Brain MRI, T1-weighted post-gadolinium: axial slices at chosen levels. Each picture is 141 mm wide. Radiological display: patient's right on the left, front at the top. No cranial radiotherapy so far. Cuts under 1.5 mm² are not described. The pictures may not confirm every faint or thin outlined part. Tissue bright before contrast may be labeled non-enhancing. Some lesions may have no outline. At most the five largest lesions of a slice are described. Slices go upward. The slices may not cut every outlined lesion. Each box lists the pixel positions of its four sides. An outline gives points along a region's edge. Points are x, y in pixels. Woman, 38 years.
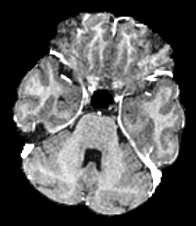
Slice 1: No lesion marked on this slice.
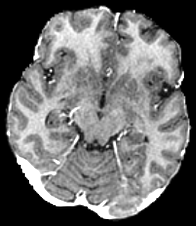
Slice 2: No metastasis is outlined at this level.
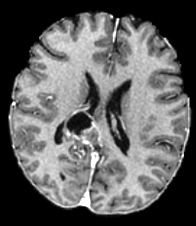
Slice 3: Enhancement along the surgical cavity in the right cerebral hemisphere, 3 mm, box left=67, top=132, right=71, bottom=135; enhancement along the surgical cavity in the right parieto-occipital region, 12 × 8 mm, outline (78, 149) (84, 149) (85, 156) (81, 161) (72, 162) (70, 155) (73, 158) (76, 159) (78, 157) (74, 152) (76, 152); enhancing tissue at the cavity margin in the right parietal lobe, 3 mm, box left=74, top=146, right=77, bottom=149; enhancement along the surgical cavity in the right cerebral hemisphere, 3 mm, box left=75, top=135, right=78, bottom=138; enhancement along the surgical cavity near the midline, 13 × 3 mm in two parts, parts at outline (92, 121) (94, 122) (94, 124) (92, 124) and (99, 131); surgical cavity in the right cerebral hemisphere, 31 × 19 mm; parts at outline (82, 111) (90, 117) (92, 123) (99, 129) (99, 149) (88, 148) (80, 141) (78, 135) (72, 136) (68, 132) (68, 120) and outline (72, 153) (75, 153) (75, 154) (78, 156) (78, 159) (72, 158).
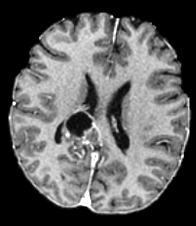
Slice 4: Enhancing tissue at the cavity margin in the right cerebral hemisphere, 5 mm, box left=65, top=132, right=70, bottom=138; enhancing tissue at the cavity margin in the right parieto-occipital region, 12 × 8 mm in two parts, parts at outline (70, 155) (74, 159) (77, 159) (77, 161) (72, 162) (70, 159) and outline (81, 149) (84, 149) (85, 150) (85, 156) (84, 157) (84, 158) (80, 160) (79, 159) (78, 159) (78, 157) (76, 155) (75, 155) (75, 154) (74, 152) (78, 152) (79, 153) (80, 153) (80, 154) (81, 155) (83, 153) (82, 152) (81, 152); enhancing tissue at the cavity margin in the right parietal lobe, 3 mm, box left=74, top=146, right=77, bottom=149; enhancing tissue at the cavity margin near the midline, 11 mm long and up to 2 mm thick, (94, 124); surgical cavity in the right cerebral hemisphere, 32 × 25 mm; parts at outline (78, 110) (84, 111) (91, 117) (94, 125) (99, 130) (100, 135) (100, 145) (97, 149) (91, 149) (89, 146) (83, 144) (81, 147) (83, 155) (74, 152) (77, 147) (71, 143) (70, 135) (64, 128) (68, 117) (71, 114) (76, 113) and outline (72, 152) (79, 159) (71, 160).
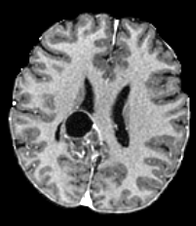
Slice 5: Enhancing tissue at the cavity margin in the right cerebral hemisphere, 3 mm, box left=65, top=135, right=68, bottom=138; enhancing tissue at the cavity margin in the right parieto-occipital region, 15 × 12 mm in three parts, parts at outline (70, 156) (71, 157) (73, 159) (75, 159) (75, 161) (71, 161) (71, 160) (70, 159) and (72, 144) and outline (81, 148) (83, 148) (85, 150) (85, 155) (83, 159) (78, 159) (78, 157) (76, 155) (72, 155) (71, 150) (75, 150) (75, 152) (76, 153) (82, 153) (83, 152) (83, 150); enhancement along the surgical cavity in the right cerebral hemisphere, 3 mm, box left=83, top=143, right=87, bottom=145; surgical cavity in the right cerebral hemisphere, 32 × 23 mm; parts at outline (77, 110) (87, 113) (99, 129) (100, 146) (97, 149) (93, 149) (82, 140) (81, 149) (83, 153) (75, 153) (74, 143) (65, 133) (64, 123) (67, 117) and outline (72, 155) (77, 155) (78, 159) (76, 158) (72, 158).
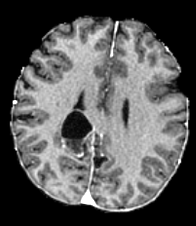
Slice 6: Enhancing tissue at the cavity margin in the right parieto-occipital region, 21 × 8 mm in two parts, parts at outline (61, 139) (63, 140) (64, 140) (64, 144) (65, 145) (65, 148) (62, 148) (62, 144) (61, 143) and outline (81, 152) (84, 152) (83, 158) (75, 158) (74, 156) (72, 156) (72, 153) (75, 155) (79, 155); enhancing tissue at the cavity margin in the right cerebral hemisphere, 7 × 3 mm, outline (88, 132) (90, 132) (90, 135) (89, 135) (84, 140) (84, 136) (86, 135); surgical cavity in the right cerebral hemisphere, 33 × 26 mm; parts at outline (72, 110) (81, 111) (94, 128) (84, 137) (84, 152) (80, 155) (75, 155) (59, 138) (62, 123) and outline (95, 133) (99, 133) (101, 138) (101, 144) (95, 148) (93, 145) (93, 141) (96, 138) (96, 137) (94, 136).
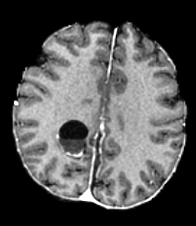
Slice 7: Enhancing tissue at the cavity margin in the right parieto-occipital region, 25 × 12 mm in three parts, parts at outline (56, 133) (58, 133) (59, 135) (58, 138) (55, 137) and outline (61, 147) (64, 149) (64, 152) (62, 152) and outline (84, 149) (84, 152) (83, 153) (83, 156) (82, 156) (81, 157) (81, 158) (74, 158) (74, 157) (73, 156) (68, 156) (67, 155) (67, 152) (70, 152) (72, 155) (73, 155) (74, 154) (75, 153) (75, 154) (76, 155) (77, 155) (78, 154) (78, 153) (79, 153) (81, 151) (81, 150) (82, 150); surgical cavity in the right cerebral hemisphere, 26 × 24 mm; outline (72, 119) (80, 120) (90, 131) (84, 141) (84, 149) (78, 155) (65, 152) (58, 140) (58, 130) (62, 124).
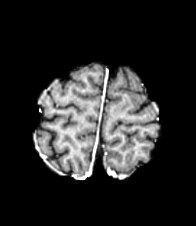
Slice 8: No lesion marked on this slice.
{"cavity": "in the right cerebral hemisphere, 36 × 28 mm, with 0.94 mL of enhancing tissue at its margin"}